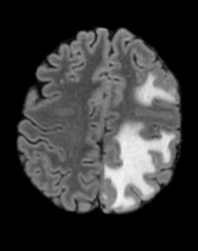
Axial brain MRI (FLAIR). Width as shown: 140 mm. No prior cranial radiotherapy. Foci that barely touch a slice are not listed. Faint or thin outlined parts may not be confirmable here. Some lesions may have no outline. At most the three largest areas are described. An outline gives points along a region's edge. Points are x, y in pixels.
- A lesion of 7 × 5 mm in the left parietal lobe has surrounding bright signal, in keeping with edema, over 70 × 49 mm. Extent of the bright signal: outline 125,122 144,123 142,135 146,138 157,138 161,131 171,132 176,139 170,145 170,163 161,163 157,174 151,178 156,185 155,194 148,199 140,198 136,207 130,210 118,211 111,210 102,196 107,190 103,171 104,164 120,165 114,137.
- Edema of 31 × 25 mm surrounds an 8 × 6 mm lesion in the left frontal lobe. Extent of the bright signal: outline 151,72 156,74 156,82 160,85 164,85 171,81 172,87 165,93 169,96 172,96 176,93 176,102 171,103 162,100 155,100 149,107 145,107 136,100 134,96 136,88 143,83 147,75.